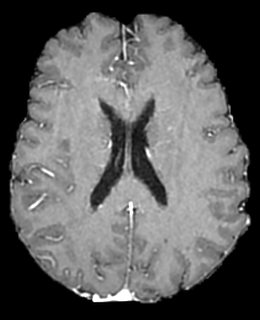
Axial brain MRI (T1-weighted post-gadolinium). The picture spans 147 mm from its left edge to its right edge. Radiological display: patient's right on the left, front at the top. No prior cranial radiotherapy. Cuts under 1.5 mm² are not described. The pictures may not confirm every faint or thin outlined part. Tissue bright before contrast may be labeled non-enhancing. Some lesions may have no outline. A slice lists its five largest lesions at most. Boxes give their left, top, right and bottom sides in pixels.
Findings: In the left cerebral hemisphere there is a lesion, 3 mm. It barely stands out from the surrounding brain here. Location in the picture: box left=168, top=126, right=173, bottom=131.
Impression: Lesion in the left cerebral hemisphere.